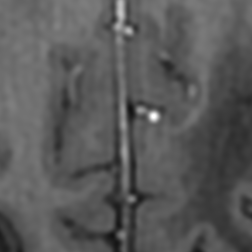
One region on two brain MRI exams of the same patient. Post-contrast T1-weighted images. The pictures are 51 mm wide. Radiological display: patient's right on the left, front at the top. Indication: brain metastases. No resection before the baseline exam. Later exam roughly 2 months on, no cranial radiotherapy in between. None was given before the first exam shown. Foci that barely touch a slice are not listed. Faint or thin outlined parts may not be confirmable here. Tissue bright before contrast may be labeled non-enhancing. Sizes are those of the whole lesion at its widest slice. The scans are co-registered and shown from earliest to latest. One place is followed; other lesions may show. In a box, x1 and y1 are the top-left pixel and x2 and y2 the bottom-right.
First exam: 3 mm, 0.006 mL, box x1=147 y1=112 x2=159 y2=121.
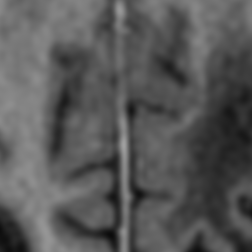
Second exam: no lesion outlined at this place.
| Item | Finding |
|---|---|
| Lesion | lesion in the paramedian parietal region |
| Second exam | is not outlined any more (3 mm before) |